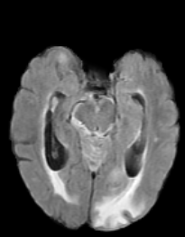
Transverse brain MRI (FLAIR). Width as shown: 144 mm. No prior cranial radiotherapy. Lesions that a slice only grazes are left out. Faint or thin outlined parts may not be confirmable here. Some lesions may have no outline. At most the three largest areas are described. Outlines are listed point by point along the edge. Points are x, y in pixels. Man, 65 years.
Bright signal of 55 × 33 mm, edema or treatment change, lies around a 5 × 4 mm lesion in the left parieto-occipital region. Extent of the bright signal: outline 139,172 142,173 142,180 134,193 144,199 145,209 142,214 132,218 128,212 125,212 124,214 129,223 115,229 95,227 94,220 97,216 94,211 95,203 101,201 104,196 111,195 109,188 117,187 121,183 125,184 127,176 132,178. Edema of 14 × 11 mm is seen at this level, with no outlined lesion in it. Extent of the bright signal: outline 115,167 121,170 122,178 120,181 117,181 115,185 112,185 109,183 109,173. Bright signal of 7 × 4 mm, edema or treatment change, borders a 7 × 7 mm lesion in the right frontotemporal region. Extent of the bright signal: outline 62,52 64,54 67,55 67,60 61,55.